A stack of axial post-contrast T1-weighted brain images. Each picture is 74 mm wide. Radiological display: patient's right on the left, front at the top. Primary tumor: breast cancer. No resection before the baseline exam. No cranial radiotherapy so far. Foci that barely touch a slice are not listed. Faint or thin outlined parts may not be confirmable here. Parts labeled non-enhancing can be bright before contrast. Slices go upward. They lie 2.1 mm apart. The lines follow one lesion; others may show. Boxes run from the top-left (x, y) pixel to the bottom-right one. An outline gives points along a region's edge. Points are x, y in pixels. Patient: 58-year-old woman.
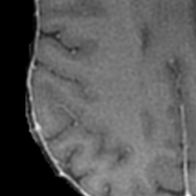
Slice 1: the lesion has no outline here.
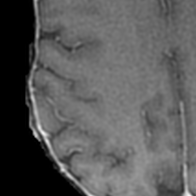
Slice 2: 10 × 3 mm, faint, box (29, 115) to (38, 139).
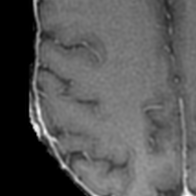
Slice 3: 11 mm long and up to 3 mm thick, box (29, 114) to (42, 140).
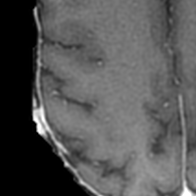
Slice 4: 15 mm long and up to 5 mm thick, box (33, 101) to (54, 138).
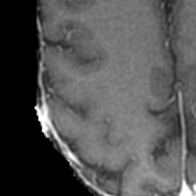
Slice 5: 17 mm long and up to 5 mm thick, outline 45,94 48,116 57,132 51,132 48,138 42,132 35,107 42,104 40,96.
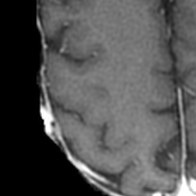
Slice 6: 20 mm long and up to 5 mm thick, outline 43,87 46,88 53,117 59,123 61,138 54,133 49,137 45,132 44,120 40,117 40,107 45,106 46,100 42,91.
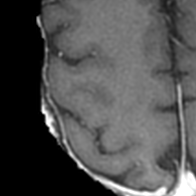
Slice 7: 13 mm long and up to 3 mm thick, outline 41,105 53,114 55,123 53,128 57,133 55,137 49,133 49,128 45,124 45,115 40,111.
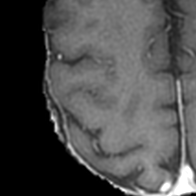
Slice 8: 8 × 2 mm, outline 53,113 53,116 56,119 57,125 59,128 59,132 58,133 55,132 55,123 51,119 51,114.
There is a sheet-like enhancing lesion over the right parietal region. It extends over 20 mm in the axial plane and 13 mm in height; volume 0.50 mL.